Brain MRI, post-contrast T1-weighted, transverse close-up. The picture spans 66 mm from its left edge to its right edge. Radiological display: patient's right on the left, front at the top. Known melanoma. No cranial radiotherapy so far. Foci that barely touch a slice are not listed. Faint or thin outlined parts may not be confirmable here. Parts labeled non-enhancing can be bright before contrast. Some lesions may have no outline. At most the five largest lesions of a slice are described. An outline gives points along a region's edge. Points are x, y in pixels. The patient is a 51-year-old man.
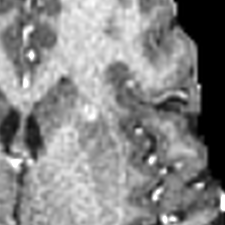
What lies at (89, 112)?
A metastasis, 5 × 5 mm, lies in the left deep gray matter.
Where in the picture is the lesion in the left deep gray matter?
Outline (87, 104) (95, 105) (97, 109) (97, 118) (94, 121) (88, 121) (80, 114).